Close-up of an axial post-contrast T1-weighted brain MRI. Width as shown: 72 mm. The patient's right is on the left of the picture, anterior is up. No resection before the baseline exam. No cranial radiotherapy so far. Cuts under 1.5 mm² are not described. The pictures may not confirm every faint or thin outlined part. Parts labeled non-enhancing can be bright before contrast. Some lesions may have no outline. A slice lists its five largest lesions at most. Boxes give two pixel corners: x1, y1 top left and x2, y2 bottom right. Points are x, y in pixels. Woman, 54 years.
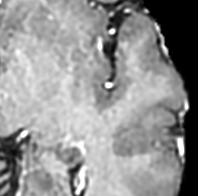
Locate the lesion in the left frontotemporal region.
Box x1=118 y1=42 x2=128 y2=53.
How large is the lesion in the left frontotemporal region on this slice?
About 5 mm.
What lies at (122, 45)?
An enhancing metastasis, 5 mm, lies in the left frontotemporal region.